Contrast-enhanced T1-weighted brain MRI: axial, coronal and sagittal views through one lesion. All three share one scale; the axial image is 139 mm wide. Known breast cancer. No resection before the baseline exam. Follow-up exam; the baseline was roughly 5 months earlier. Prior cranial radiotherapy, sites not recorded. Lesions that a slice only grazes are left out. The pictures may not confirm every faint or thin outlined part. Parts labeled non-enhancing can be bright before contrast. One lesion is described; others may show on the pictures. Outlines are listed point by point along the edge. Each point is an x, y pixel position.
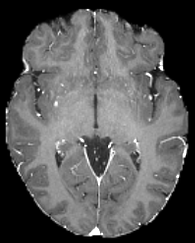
Axial: 5 × 4 mm, outline 55,100 58,101 58,107 53,106 53,103 55,102.
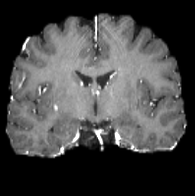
Coronal: 6 × 5 mm, outline 53,104 58,106 58,111 53,111.
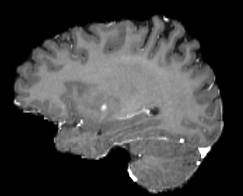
Sagittal: 6 × 5 mm, outline 103,104 106,104 107,106 106,111 101,111 100,108.
{"lesion": "enhancing metastasis in the right deep gray matter", "size": "5 × 4 mm axial, 5 mm high, 0.04 mL"}